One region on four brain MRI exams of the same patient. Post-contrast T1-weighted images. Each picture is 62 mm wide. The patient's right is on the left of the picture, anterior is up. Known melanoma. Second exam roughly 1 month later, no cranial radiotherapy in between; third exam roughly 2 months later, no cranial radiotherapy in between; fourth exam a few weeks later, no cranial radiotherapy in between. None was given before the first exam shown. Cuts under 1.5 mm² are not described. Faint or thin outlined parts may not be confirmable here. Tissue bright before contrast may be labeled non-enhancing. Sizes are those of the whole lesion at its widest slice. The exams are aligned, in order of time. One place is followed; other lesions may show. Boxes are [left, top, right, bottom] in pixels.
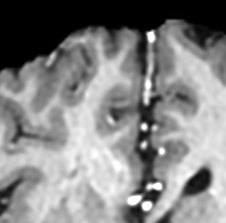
First exam: no lesion outlined at this place.
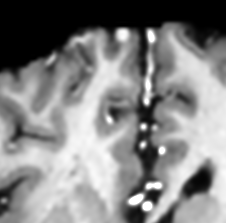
Second exam: 5 × 5 mm, 0.07 mL, box [113, 27, 131, 42].
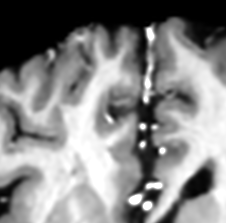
Third exam: no lesion outlined at this place.
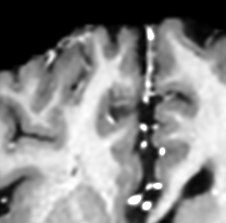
Fourth exam: no lesion outlined at this place.
{"lesion": "metastasis at the surface of the right frontal lobe", "second exam": "was not there before and measures 5 mm", "third exam": "has no outline now; it measured 5 mm", "fourth exam": "still has no outline"}